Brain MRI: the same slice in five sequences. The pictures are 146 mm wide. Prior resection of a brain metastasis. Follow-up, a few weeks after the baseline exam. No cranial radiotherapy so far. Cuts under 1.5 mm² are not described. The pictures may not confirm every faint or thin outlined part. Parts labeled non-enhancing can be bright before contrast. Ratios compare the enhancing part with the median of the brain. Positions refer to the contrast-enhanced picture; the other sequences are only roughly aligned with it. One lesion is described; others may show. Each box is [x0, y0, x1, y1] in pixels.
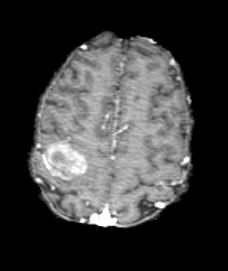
Contrast-enhanced T1-weighted image.
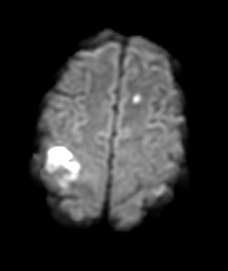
Diffusion-weighted image.
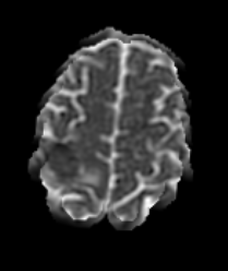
ADC map.
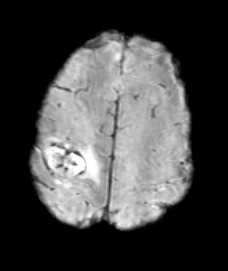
Susceptibility-weighted image.
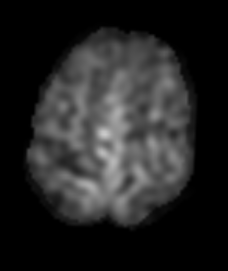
ASL perfusion image.
There is a metastasis in the right frontoparietal region, measuring 31 × 24 mm. It has a part labeled non-enhancing. In the picture: box [41, 142, 87, 181].